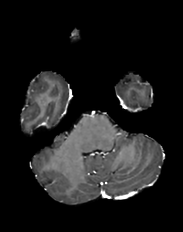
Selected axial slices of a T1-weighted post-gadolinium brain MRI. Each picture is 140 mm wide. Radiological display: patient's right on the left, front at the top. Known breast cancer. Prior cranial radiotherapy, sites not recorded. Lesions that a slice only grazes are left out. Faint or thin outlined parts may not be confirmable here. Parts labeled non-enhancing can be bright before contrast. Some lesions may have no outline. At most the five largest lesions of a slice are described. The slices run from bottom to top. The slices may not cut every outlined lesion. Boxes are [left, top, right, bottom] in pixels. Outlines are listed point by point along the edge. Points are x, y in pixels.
Slice 1: No metastasis is outlined at this level.
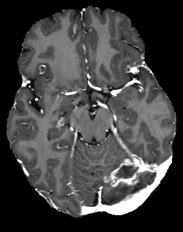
Slice 2: Enhancement along the surgical cavity near the tentorium on the left, 29 mm long and up to 8 mm thick, (113, 179); surgical cavity near the tentorium on the left, 18 × 12 mm; (125, 172).
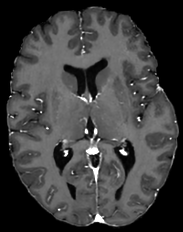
Slice 3: No metastasis recorded here.
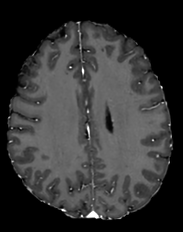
Slice 4: No metastasis is outlined at this level.
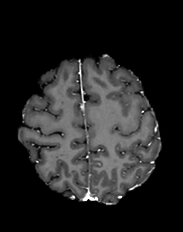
Slice 5: No metastasis is outlined at this level.
Surgical cavity near the tentorium on the left, 22 × 12 mm, with 2.0 mL of enhancing tissue at its margin.